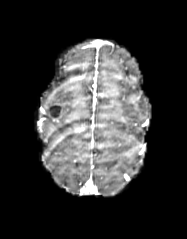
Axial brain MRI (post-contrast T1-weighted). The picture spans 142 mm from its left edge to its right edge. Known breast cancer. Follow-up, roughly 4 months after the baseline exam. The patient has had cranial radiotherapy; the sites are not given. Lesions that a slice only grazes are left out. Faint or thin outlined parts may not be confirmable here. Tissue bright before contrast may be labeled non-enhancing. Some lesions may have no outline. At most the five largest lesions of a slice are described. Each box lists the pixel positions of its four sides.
- A largely non-enhancing lesion, 15 × 13 mm, lies in the right frontal lobe. In the picture: box left=48, top=103, right=64, bottom=122.